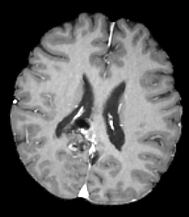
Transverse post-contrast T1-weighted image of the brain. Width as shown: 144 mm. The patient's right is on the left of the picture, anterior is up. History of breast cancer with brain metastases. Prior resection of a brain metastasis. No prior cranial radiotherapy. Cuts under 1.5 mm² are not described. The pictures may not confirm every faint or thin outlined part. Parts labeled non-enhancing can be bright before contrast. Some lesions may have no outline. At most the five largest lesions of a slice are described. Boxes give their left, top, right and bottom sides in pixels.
- A resection cavity of 15 × 9 mm lies in the right cerebral hemisphere. Position: parts at box left=71, top=120, right=90, bottom=130 and box left=74, top=142, right=86, bottom=151.
- Enhancement along the surgical cavity in the right cerebral hemisphere measures 24 × 19 mm in two parts. It barely stands out from the surrounding brain here. Location in the picture: parts at box left=67, top=129, right=95, bottom=154 and box left=83, top=144, right=86, bottom=150.